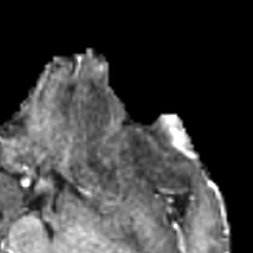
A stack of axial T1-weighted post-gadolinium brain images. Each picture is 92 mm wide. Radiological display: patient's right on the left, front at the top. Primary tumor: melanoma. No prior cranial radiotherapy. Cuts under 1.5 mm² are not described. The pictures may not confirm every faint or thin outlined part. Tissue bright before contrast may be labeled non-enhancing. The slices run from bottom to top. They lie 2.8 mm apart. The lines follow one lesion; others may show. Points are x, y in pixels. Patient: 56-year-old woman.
Slice 1: the lesion has no outline here.
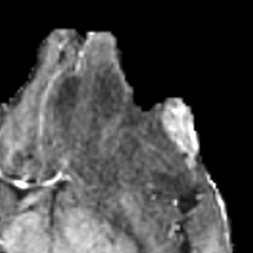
Slice 2: 3 mm, faint, (159, 136).
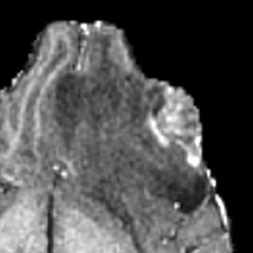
Slice 3: 14 mm long and up to 4 mm thick, (150, 123).
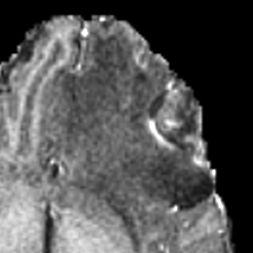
Slice 4: 15 mm long and up to 4 mm thick, (150, 124).
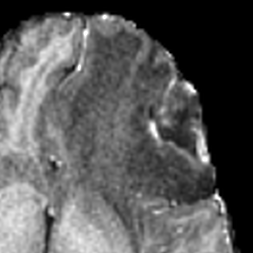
Slice 5: 14 mm long and up to 4 mm thick, (153, 128).
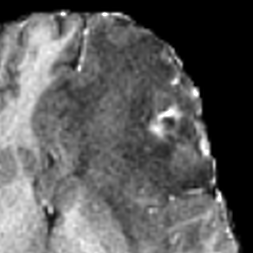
Slice 6: 16 mm long and up to 5 mm thick, (174, 111).
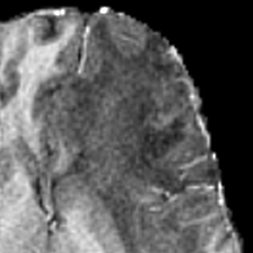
Slice 7: 10 × 8 mm, (160, 123).
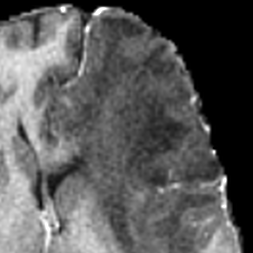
Slice 8: the lesion has no outline here.
Findings: There is enhancing tissue at the cavity margin in the left fronto-insular region. It extends over 16 mm in the axial plane and 16 mm in height; volume 0.57 mL.